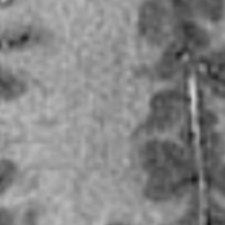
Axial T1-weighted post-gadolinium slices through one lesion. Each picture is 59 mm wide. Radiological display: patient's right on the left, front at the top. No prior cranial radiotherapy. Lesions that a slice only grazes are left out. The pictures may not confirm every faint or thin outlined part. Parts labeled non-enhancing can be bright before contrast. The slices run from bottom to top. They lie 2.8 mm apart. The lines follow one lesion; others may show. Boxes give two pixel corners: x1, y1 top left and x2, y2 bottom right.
Slice 1: the lesion has no outline here.
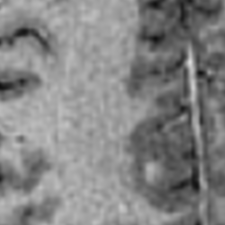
Slice 2: 6 × 5 mm, box x1=146 y1=162 x2=162 y2=181.
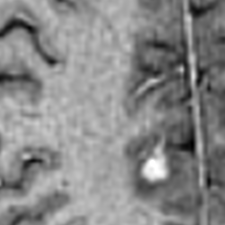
Slice 3: 12 × 9 mm, box x1=138 y1=137 x2=168 y2=181.
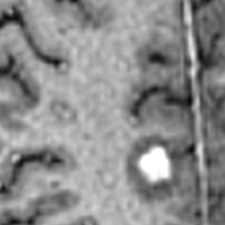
Slice 4: 12 × 10 mm, box x1=136 y1=143 x2=173 y2=186.
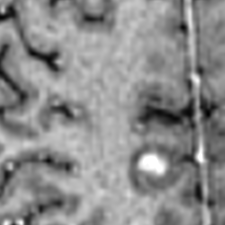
Slice 5: 9 × 8 mm, box x1=135 y1=151 x2=168 y2=178.
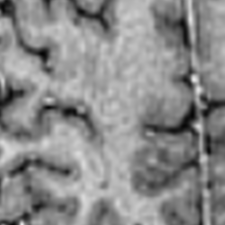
Slice 6: 2 mm, box x1=149 y1=154 x2=156 y2=162.
Findings: The images show a metastasis in the right parietal lobe. It measures 12 × 10 mm in the axial plane and 13 mm in total height, with a volume of 0.54 mL.